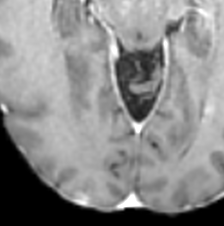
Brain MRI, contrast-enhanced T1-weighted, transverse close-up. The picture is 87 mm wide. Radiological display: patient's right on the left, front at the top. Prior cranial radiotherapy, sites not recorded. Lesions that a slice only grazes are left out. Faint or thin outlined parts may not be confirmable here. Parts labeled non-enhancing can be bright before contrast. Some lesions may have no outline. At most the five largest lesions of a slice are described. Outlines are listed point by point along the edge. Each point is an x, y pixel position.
{"lesion 1": "metastasis in the right occipital lobe, 7 × 6 mm; outline 77,192 91,196 88,205 78,205 73,200", "lesion 2": "poorly enhancing lesion in the left temporo-occipital region, 5 × 5 mm; outline 208,104 214,105 214,115 203,114 203,107"}